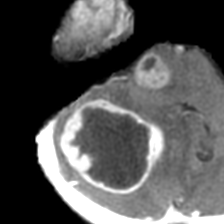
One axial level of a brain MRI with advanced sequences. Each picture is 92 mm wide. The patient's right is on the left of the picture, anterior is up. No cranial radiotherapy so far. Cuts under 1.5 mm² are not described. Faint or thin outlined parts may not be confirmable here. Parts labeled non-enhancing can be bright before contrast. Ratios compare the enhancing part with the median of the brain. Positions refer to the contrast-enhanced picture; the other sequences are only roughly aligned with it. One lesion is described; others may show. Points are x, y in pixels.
Post-contrast T1-weighted image.
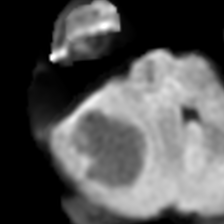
Diffusion-weighted image.
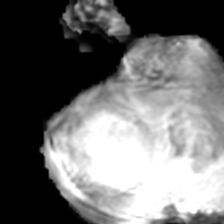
Susceptibility-weighted image.
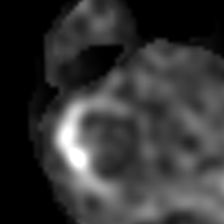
ASL perfusion image.
A centrally non-enhancing metastasis, 44 × 40 mm, lies in the right posterior fossa. It is ring-enhancing. In the picture: (114, 149). There is no marked susceptibility signal loss in it.